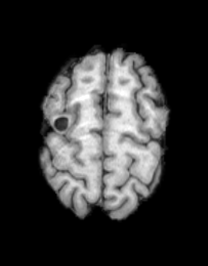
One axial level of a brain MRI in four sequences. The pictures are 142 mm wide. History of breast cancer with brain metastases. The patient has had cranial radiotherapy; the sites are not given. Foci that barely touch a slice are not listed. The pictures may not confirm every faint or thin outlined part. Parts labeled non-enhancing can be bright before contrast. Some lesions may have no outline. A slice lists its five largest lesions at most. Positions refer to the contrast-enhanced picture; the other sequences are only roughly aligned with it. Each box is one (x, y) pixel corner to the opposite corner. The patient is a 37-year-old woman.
Unenhanced T1-weighted image.
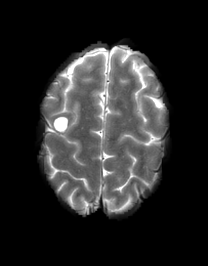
T2-weighted image.
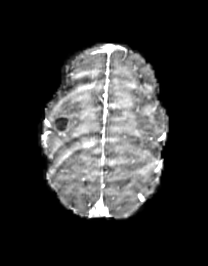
Post-contrast T1-weighted image.
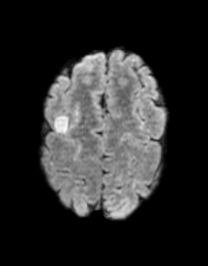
T2 FLAIR image.
Findings: There is a largely non-enhancing lesion in the right frontal lobe, measuring 15 × 13 mm. Location in the picture: box (53, 115) to (71, 136).
Impression: Largely non-enhancing lesion in the right frontal lobe.